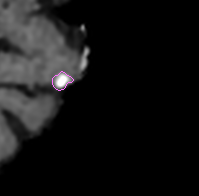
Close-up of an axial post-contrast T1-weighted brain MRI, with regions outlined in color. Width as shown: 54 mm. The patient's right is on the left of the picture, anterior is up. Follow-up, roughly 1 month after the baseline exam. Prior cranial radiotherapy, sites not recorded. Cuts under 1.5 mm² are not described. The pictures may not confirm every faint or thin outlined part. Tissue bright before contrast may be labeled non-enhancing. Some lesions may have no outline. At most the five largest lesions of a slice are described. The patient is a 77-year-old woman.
Magenta: tumor.
An enhancing lesion in the left frontoparietal region measures 6 × 5 mm.